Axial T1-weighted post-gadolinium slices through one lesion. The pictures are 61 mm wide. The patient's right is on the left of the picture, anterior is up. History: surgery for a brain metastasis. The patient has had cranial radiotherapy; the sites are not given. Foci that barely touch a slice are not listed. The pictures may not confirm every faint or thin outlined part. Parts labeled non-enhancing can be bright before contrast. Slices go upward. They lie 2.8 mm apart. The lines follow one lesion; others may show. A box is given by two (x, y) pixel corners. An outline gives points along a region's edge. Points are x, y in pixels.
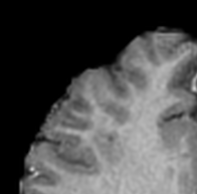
Slice 1: the lesion has no outline here.
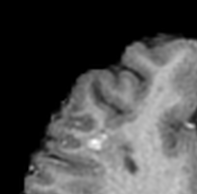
Slice 2: 3 mm, box (92, 141)-(101, 148).
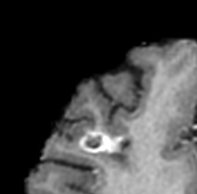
Slice 3: 14 × 9 mm, box (78, 129)-(122, 155).
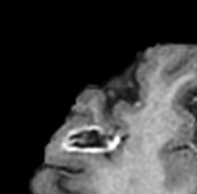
Slice 4: 19 mm long and up to 4 mm thick, box (61, 123)-(121, 154).
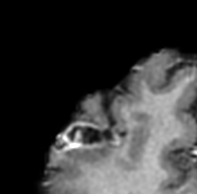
Slice 5: 15 mm long and up to 4 mm thick, outline (77, 121) (95, 123) (101, 130) (94, 128) (74, 128) (69, 135) (72, 139) (74, 139) (79, 132) (85, 143) (94, 144) (100, 139) (107, 139) (107, 144) (103, 148) (72, 148) (64, 150) (61, 140) (62, 132).
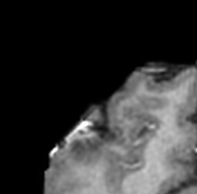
Slice 6: 8 × 6 mm, box (69, 121)-(96, 139).
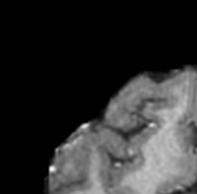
Slice 7: the lesion has no outline here.
{"lesion": "enhancing tissue at the cavity margin in the right frontal lobe", "size": "19 mm in the axial plane and 14 mm in height, 0.74 mL"}